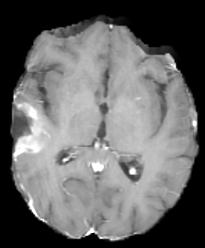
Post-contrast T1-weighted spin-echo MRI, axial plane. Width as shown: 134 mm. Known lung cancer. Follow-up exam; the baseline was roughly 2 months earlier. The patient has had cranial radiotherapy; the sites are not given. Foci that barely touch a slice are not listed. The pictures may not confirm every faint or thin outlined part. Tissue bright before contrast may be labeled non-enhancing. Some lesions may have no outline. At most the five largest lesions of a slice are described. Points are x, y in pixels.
Postoperative cavity in the right temporoparietal region, 34 × 25 mm. Position: (21, 141). In the right frontotemporal region there is enhancement along the surgical cavity, 17 mm long and up to 4 mm thick. Location in the picture: (21, 104). There is enhancing tissue at the cavity margin in the right temporal lobe, measuring 8 × 5 mm. It barely stands out from the surrounding brain here. In the picture: (31, 127). In the right cerebral hemisphere there is a poorly enhancing lesion, 5 × 4 mm. Location in the picture: (76, 149).